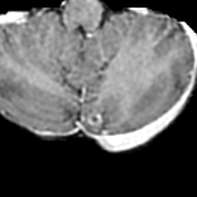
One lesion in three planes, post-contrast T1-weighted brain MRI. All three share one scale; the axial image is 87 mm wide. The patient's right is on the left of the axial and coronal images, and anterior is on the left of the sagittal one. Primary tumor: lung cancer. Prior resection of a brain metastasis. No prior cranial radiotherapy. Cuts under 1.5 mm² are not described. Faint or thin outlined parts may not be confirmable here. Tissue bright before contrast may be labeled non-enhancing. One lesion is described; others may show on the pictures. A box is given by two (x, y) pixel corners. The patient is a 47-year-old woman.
Axial: 8 × 6 mm, box (87, 114)-(103, 126).
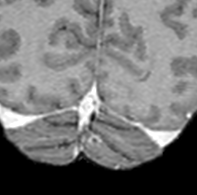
Coronal: 9 × 7 mm, box (87, 128)-(103, 147).
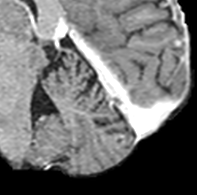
Sagittal: 7 × 6 mm, faint, box (114, 134)-(125, 149).
{"lesion": "enhancing metastasis in the cerebellum near the midline", "size": "8 × 6 mm axial, 9 mm high, 0.13 mL"}